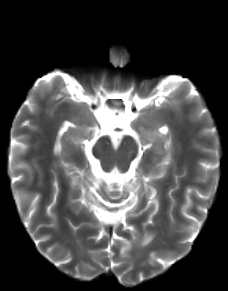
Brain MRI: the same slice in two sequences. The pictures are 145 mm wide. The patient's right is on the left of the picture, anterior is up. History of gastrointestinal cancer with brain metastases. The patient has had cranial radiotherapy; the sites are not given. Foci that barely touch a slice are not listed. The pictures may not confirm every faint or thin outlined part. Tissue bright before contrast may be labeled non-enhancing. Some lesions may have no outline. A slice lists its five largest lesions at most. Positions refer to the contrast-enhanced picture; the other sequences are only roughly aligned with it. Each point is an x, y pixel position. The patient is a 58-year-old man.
T2-weighted image.
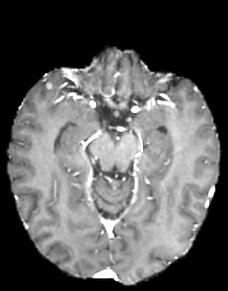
T1-weighted post-gadolinium image.
- There is an enhancing metastasis in the right temporal lobe, measuring 6 × 6 mm. Location in the picture: (49, 85).